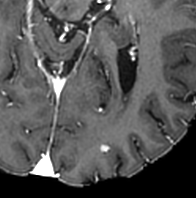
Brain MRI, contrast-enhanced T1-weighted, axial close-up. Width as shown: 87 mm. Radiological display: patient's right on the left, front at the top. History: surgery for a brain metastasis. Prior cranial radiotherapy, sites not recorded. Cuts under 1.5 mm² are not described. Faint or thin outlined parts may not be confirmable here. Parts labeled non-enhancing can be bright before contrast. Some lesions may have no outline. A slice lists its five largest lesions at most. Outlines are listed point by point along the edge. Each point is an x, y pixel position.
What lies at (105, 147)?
A metastasis in the left parieto-occipital region measures 5 × 4 mm. It has a part labeled non-enhancing.
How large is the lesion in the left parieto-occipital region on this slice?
About 5 × 4 mm.
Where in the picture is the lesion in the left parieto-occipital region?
Outline 105,142 110,145 107,152 101,151 99,148 99,145.